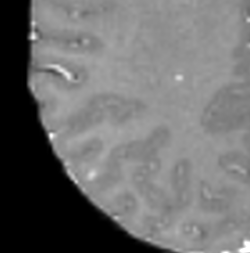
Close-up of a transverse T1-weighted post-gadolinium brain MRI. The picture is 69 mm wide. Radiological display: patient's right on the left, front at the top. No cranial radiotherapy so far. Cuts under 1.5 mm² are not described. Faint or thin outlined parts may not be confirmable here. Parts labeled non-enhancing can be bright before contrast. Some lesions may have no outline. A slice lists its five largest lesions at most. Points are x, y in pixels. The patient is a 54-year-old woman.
{"lesion 1": "enhancing metastasis in the right parietal lobe, 4 mm; (90, 174)"}